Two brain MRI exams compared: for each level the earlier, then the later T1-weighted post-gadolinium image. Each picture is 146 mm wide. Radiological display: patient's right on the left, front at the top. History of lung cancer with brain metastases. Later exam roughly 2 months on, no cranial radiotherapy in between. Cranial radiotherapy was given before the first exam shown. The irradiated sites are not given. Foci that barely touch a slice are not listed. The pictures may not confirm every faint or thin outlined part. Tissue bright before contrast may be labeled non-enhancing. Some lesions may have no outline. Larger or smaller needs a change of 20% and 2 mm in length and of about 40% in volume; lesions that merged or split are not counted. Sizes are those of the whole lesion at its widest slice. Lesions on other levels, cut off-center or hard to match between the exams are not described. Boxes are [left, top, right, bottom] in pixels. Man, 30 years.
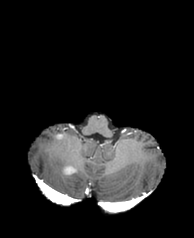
Level 1, earlier: lesion in the right cerebellar hemisphere, 15 mm, box [62, 165, 77, 175]; lesion in the right cerebellar hemisphere, 6 mm, box [56, 134, 64, 140].
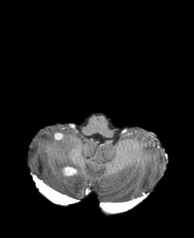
Level 1, later: the lesion in the right cerebellar hemisphere is about the same size (15 and 16 mm), box [61, 166, 78, 177]; the lesion in the right cerebellar hemisphere is larger: 8 mm, previously 6 mm (volume 0.08 to 0.18 mL), box [54, 133, 63, 141].
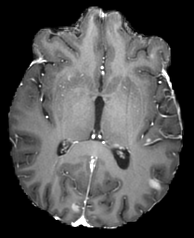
Level 2, earlier: lesion in the left parietal lobe, 13 mm, box [149, 178, 162, 190]; lesion in the right parieto-occipital region, 8 mm, box [72, 203, 81, 212].
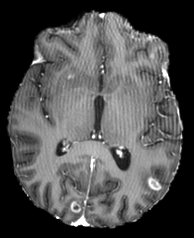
Level 2, later: the lesion in the left parietal lobe measures 14 mm against 13 mm before (volume 0.46 to 0.69 mL), box [147, 177, 162, 191]; the lesion in the right parieto-occipital region is larger: 11 mm, previously 8 mm (volume 0.21 to 0.49 mL), box [70, 200, 82, 214].
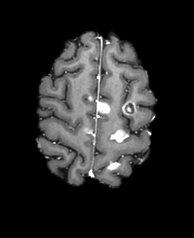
Level 3, earlier: lesion in the left frontal lobe, 12 mm, box [122, 100, 137, 115]; lesion in the left frontal lobe, 15 mm, box [110, 129, 129, 143]; lesion in the left frontal lobe, 12 mm, box [98, 101, 111, 114]; lesion in the left frontoparietal region, 12 mm, box [107, 162, 121, 171].
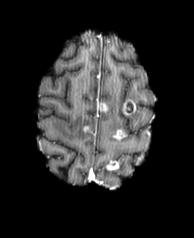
Level 3, later: the lesion in the left frontal lobe measures 14 mm, previously 12 mm (volume 1.1 to 1.3 mL), box [122, 100, 136, 116]; the lesion in the left frontal lobe is smaller: 11 mm, previously 15 mm (volume 1.1 to 0.54 mL), box [112, 129, 127, 141]; the lesion in the left frontal lobe measures 10 mm against 12 mm before (volume 0.49 to 0.25 mL), box [99, 103, 108, 113]; the lesion in the left frontoparietal region measures 11 mm against 12 mm before (volume 0.38 to 0.52 mL), box [106, 161, 120, 172].
{"changes": "two larger, one smaller, one stable"}